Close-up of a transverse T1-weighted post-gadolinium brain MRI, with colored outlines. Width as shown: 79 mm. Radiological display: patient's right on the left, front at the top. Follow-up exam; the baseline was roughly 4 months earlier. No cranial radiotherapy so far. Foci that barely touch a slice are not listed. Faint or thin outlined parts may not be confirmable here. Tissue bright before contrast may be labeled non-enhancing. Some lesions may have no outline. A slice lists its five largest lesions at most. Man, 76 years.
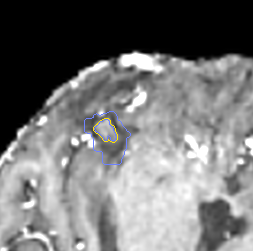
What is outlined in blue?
A resection cavity of 17 × 12 mm lies in the right cerebral hemisphere.
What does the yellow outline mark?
Enhancement along the surgical cavity in the right cerebral hemisphere measures 8 × 7 mm. Its enhancement is faint at this level.